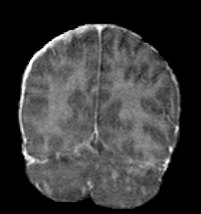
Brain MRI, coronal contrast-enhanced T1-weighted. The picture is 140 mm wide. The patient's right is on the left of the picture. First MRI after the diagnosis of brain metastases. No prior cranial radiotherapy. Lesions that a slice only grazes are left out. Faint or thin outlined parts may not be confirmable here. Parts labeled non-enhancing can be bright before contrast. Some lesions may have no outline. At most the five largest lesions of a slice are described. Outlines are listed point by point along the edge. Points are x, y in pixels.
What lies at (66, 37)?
There is a thin, surface-based enhancing metastasis over the right cerebral hemisphere, measuring 97 mm long and up to 8 mm thick.
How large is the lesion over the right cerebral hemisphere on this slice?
About 97 mm long and up to 8 mm thick.
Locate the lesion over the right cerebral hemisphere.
Outline (86, 24) (93, 24) (93, 29) (86, 34) (76, 34) (71, 43) (58, 43) (52, 46) (44, 54) (39, 55) (37, 57) (39, 60) (33, 63) (29, 79) (24, 85) (26, 90) (23, 100) (22, 128) (27, 139) (26, 146) (17, 113) (20, 91) (22, 90) (20, 81) (23, 78) (22, 73) (26, 69) (26, 65) (34, 53) (54, 37).